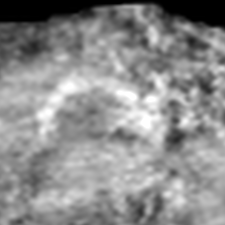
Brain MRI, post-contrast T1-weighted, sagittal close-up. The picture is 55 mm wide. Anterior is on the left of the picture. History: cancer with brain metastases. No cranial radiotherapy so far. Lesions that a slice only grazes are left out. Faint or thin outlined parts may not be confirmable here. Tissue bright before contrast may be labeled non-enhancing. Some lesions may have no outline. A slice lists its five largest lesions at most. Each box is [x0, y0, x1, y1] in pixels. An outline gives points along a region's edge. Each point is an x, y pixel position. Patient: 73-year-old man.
There is a surgical cavity in the left frontal lobe, 33 × 26 mm on this slice. Position: box [25, 85, 151, 203]. There is enhancing tissue at the cavity margin in the left frontal lobe, measuring 33 mm long and up to 9 mm thick. Location in the picture: outline 91,74 117,76 144,90 152,86 152,75 166,84 170,97 160,112 169,128 159,154 149,156 151,145 123,125 125,108 119,99 98,85 71,97 54,114 54,124 42,130 39,113 60,82 68,76.